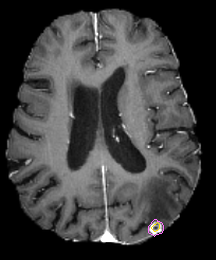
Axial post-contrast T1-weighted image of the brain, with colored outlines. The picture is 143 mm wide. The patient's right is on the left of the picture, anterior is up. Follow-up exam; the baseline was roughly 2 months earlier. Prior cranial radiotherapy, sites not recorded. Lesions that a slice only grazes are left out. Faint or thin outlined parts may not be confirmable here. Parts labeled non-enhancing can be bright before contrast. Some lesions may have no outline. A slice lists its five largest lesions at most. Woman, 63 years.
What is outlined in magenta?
An enhancing metastasis, 11 × 10 mm, lies in the left parieto-occipital region. A non-enhancing core lies within it.
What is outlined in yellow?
The non-enhancing core, 6 × 4 mm.